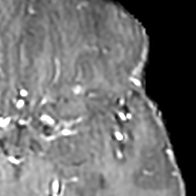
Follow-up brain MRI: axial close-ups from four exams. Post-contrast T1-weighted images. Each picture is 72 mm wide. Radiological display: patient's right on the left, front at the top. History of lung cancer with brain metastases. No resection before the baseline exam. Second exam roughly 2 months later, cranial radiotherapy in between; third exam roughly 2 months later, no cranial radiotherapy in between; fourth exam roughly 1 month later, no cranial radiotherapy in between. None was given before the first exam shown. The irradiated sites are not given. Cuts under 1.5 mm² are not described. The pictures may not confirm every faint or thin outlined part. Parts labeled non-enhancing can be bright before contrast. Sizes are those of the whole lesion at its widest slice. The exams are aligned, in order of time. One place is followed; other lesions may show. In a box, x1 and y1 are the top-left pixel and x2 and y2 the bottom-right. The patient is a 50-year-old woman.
First exam: 4 mm, 0.03 mL, box x1=71 y1=85 x2=83 y2=95.
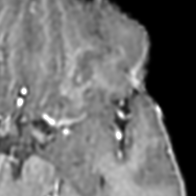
Second exam: no lesion outlined at this place.
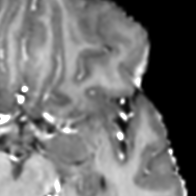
Third exam: no lesion outlined at this place.
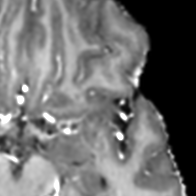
Fourth exam: no lesion outlined at this place.
{"lesion": "metastasis in the left frontal lobe", "second exam": "has no outline now; it measured 4 mm", "third exam": "still has no outline", "fourth exam": "still has no outline"}